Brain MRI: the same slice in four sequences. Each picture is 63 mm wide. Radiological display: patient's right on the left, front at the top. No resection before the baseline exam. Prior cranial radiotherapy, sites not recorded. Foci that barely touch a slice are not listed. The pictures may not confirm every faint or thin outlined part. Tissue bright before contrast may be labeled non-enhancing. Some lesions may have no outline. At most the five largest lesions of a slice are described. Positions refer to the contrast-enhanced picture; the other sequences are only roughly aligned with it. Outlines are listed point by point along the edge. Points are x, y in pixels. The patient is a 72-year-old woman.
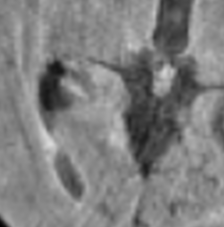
FLAIR image.
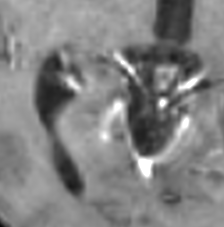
Post-contrast T1-weighted image.
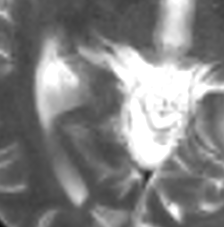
T2-weighted image.
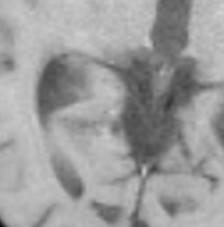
Unenhanced T1-weighted image.
A metastasis, 13 × 6 mm, lies in the right parieto-occipital region. Bright T2/FLAIR signal (edema or treatment change) of 10 × 5 mm is outlined beside it. In the picture: outline 117,98 121,100 121,113 111,124 111,142 104,143 98,135 98,117.